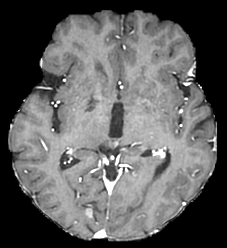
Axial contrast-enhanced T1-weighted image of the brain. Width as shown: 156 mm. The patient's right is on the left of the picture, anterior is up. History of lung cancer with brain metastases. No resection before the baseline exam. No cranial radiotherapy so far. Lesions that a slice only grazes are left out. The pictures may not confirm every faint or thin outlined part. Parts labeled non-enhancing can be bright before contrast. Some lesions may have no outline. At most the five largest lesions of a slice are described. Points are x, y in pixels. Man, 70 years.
An enhancing nodule in the right occipital lobe measures 8 × 7 mm. Location in the picture: (89, 212).